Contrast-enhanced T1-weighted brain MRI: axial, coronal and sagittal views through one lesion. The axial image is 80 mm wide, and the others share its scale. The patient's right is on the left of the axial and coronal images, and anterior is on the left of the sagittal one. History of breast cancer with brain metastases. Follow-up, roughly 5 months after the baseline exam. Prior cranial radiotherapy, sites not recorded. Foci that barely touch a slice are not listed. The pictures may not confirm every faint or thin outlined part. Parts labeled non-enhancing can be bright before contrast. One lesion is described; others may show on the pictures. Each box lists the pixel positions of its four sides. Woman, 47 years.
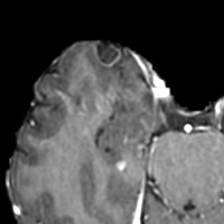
Axial: 5 × 4 mm, box left=115, top=160, right=127, bottom=172.
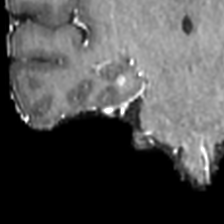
Coronal: 7 × 5 mm, box left=115, top=74, right=127, bottom=93.
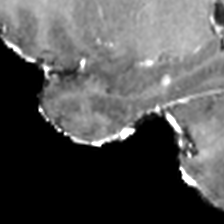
Sagittal: 7 × 5 mm, box left=160, top=74, right=172, bottom=92.
There is a metastatic lesion in the right temporal lobe. Overall size: 5 × 4 mm axially, 7 mm craniocaudally; volume 0.06 mL. The part labeled non-enhancing makes up 80% of its volume.